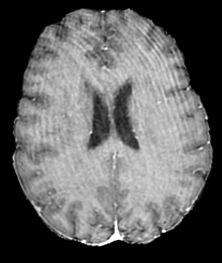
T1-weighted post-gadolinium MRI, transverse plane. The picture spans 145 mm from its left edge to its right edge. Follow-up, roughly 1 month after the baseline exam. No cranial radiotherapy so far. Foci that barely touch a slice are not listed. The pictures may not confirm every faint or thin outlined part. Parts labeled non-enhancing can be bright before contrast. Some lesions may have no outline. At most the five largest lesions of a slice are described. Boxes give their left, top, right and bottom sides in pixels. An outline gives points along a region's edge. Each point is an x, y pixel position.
Findings: Over the right parieto-occipital region there is a sheet-like enhancing lesion, 49 mm from end to end in five parts. Location in the picture: largest parts at box left=32, top=202, right=34, bottom=205 and (35, 207) and outline (56, 229) (60, 230) (62, 232) (72, 239) (63, 237) (62, 235) (60, 235) (57, 232) (56, 232). A sheet-like enhancing lesion over the left parieto-occipital region measures 7 × 2 mm. Position: (153, 237). Over the left parieto-occipital region there is a sheet-like enhancing lesion, 14 mm from end to end in two parts. It is faint on this slice. In the picture: parts at box left=169, top=227, right=173, bottom=230 and outline (179, 220) (181, 220) (181, 222) (180, 222) (179, 224) (176, 225) (179, 221).
Impression: Multiple brain metastases.